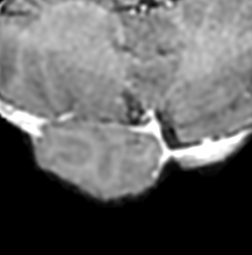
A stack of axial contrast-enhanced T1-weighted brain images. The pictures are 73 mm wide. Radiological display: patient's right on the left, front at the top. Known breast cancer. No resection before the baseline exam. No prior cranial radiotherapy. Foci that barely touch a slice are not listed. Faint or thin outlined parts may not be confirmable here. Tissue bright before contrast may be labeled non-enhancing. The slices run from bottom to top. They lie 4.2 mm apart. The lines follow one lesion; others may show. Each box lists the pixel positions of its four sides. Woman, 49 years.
Slice 1: the lesion has no outline here.
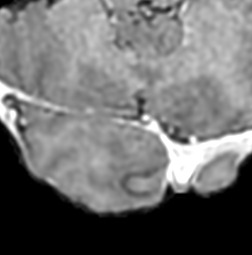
Slice 2: 8 × 5 mm, faint, box left=128, top=176, right=153, bottom=191.
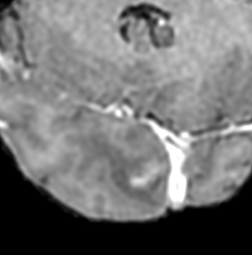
Slice 3: 11 × 7 mm, box left=130, top=159, right=164, bottom=188.
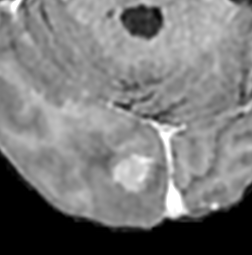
Slice 4: 14 × 11 mm, box left=111, top=154, right=155, bottom=193.
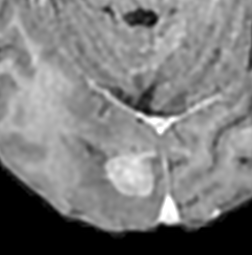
Slice 5: 16 × 15 mm, box left=106, top=152, right=155, bottom=196.
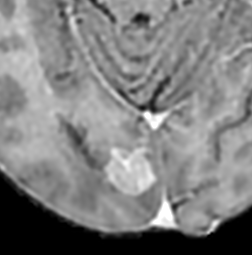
Slice 6: 17 × 14 mm, box left=106, top=147, right=155, bottom=196.
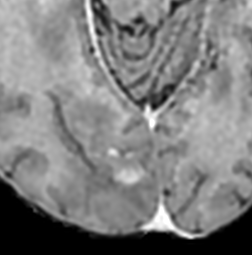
Slice 7: 14 × 8 mm in two parts, parts at box left=106, top=147, right=120, bottom=159 and box left=115, top=164, right=145, bottom=186.
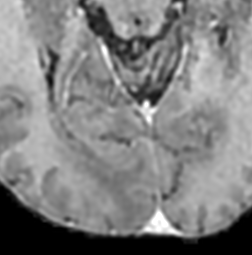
Slice 8: the lesion has no outline here.
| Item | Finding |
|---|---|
| Lesion | enhancing metastasis in the right cerebral hemisphere |
| Size | 17 × 14 mm axial, 25 mm high, 2.3 mL |